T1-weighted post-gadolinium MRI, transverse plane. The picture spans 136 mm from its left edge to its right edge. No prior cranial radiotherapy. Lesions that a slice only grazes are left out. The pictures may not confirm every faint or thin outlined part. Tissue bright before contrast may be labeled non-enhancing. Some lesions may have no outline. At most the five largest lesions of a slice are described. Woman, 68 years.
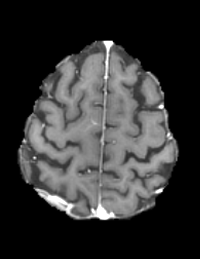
- A plaque-like enhancing deposit, 30 mm long and up to 5 mm thick, lies over the right parietal region.